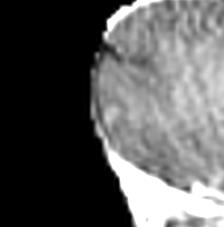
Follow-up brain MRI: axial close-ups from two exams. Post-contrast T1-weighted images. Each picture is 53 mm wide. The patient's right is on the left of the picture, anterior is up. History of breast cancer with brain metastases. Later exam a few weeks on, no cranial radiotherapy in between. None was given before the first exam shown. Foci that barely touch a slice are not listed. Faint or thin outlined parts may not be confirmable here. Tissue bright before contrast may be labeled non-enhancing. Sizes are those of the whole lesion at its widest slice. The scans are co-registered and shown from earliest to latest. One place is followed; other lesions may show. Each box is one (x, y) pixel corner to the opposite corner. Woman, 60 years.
First exam: 5 × 4 mm, 0.02 mL, box (102, 108) to (120, 123).
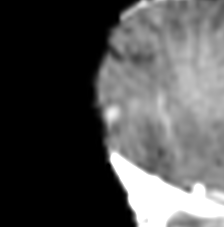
Second exam: 6 × 4 mm, 0.04 mL, box (102, 105) to (120, 126).
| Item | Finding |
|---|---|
| Lesion | lesion in the right cerebellar hemisphere |
| Second exam | measures 6 mm against 5 mm before (volume 0.02 to 0.04 mL) |